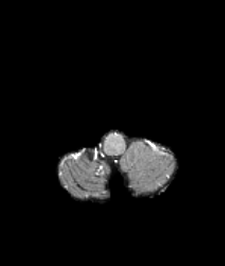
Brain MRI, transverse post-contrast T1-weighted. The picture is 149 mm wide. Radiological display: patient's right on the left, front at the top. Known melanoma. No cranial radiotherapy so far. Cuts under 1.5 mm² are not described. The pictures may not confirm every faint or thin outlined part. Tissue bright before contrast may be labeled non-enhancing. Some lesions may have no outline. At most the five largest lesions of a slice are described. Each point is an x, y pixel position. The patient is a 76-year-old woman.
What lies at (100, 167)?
A metastasis, 7 × 5 mm in two parts, lies in the right cerebellar hemisphere.
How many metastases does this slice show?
One: 7 × 5 mm in two parts in the right cerebellar hemisphere.